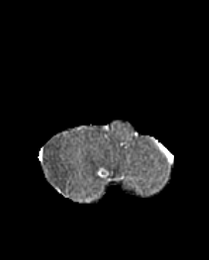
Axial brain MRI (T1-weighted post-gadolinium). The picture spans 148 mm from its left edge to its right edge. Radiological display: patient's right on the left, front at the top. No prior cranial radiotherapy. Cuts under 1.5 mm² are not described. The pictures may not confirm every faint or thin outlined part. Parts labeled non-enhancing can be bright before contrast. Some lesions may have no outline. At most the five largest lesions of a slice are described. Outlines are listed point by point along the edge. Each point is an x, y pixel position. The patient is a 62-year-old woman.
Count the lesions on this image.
One: 10 × 9 mm in the right medial cerebellum.
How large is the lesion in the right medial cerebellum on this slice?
About 10 × 9 mm.